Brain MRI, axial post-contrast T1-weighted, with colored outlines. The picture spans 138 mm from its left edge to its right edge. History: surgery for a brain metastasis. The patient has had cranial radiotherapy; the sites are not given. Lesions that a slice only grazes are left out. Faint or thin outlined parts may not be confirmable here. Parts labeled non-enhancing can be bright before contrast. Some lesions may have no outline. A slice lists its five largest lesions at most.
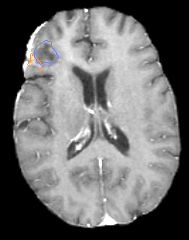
Orange: tumor; blue: surgical cavity.
{"cavity": "in the right frontal lobe, 18 × 17 mm", "lesion 1": "enhancement along the surgical cavity in the right frontal lobe, 12 × 8 mm"}